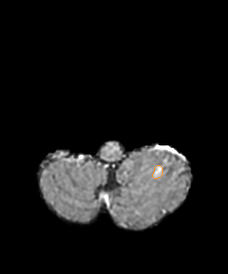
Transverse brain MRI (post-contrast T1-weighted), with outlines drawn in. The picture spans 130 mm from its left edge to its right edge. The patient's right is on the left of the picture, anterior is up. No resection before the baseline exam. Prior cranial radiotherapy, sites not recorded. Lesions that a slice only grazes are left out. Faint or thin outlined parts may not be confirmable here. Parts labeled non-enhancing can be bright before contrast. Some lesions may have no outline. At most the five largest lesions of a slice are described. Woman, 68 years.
Orange: tumor.
In the left cerebellar hemisphere there is an enhancing metastasis, 8 × 5 mm.